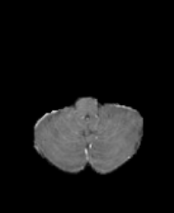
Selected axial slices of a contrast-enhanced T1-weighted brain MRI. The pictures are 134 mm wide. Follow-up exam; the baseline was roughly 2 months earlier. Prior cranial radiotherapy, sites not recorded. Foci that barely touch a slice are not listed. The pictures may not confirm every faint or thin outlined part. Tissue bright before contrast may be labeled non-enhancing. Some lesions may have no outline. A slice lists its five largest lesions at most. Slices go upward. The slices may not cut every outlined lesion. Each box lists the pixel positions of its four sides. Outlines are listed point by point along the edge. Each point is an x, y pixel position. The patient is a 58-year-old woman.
Slice 1: Faint lesion in the left medial cerebellum, 4 mm, box left=95, top=135, right=98, bottom=140.
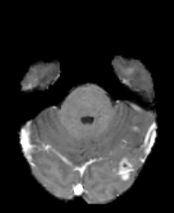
Slice 2: Metastasis near the tentorium on the left, 23 × 17 mm in two parts, parts at outline (114, 169) (116, 173) (111, 173) and outline (125, 153) (128, 153) (129, 156) (132, 155) (135, 158) (135, 163) (134, 164) (134, 172) (131, 173) (130, 180) (128, 182) (122, 182) (121, 177) (117, 175) (118, 162) (123, 157) (127, 156) (124, 156).
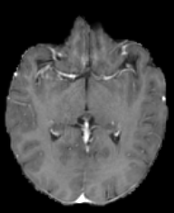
Slice 3: No lesion marked on this slice.
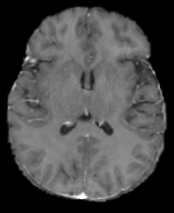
Slice 4: No lesion marked on this slice.
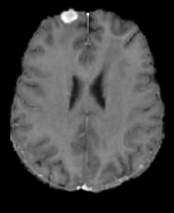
Slice 5: Metastasis in the right frontal lobe, 15 × 12 mm, outline (69, 9) (74, 9) (79, 13) (79, 18) (70, 25) (65, 25) (61, 21) (60, 14) (62, 12) (66, 12); faint lesion in the left frontal lobe, 4 mm, box left=113, top=44, right=117, bottom=48.
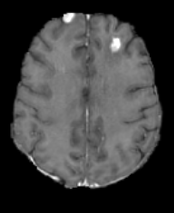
Slice 6: Metastasis in the right frontal lobe, 11 × 9 mm, outline (66, 13) (75, 13) (74, 21) (70, 23) (69, 25) (63, 21) (63, 16); enhancing metastasis in the left frontal lobe, 14 × 10 mm, outline (112, 37) (121, 38) (122, 42) (121, 50) (118, 52) (115, 52) (114, 54) (112, 54) (111, 49) (109, 48) (109, 45) (112, 40).
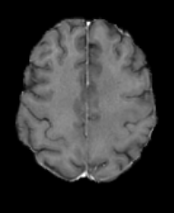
Slice 7: No metastasis recorded here.
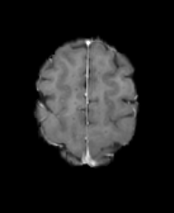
Slice 8: No metastasis is outlined at this level.
The exam shows four outlined metastases, 3.8 mL in all. The largest by volume lies near the tentorium on the left and measures 23 × 17 mm.